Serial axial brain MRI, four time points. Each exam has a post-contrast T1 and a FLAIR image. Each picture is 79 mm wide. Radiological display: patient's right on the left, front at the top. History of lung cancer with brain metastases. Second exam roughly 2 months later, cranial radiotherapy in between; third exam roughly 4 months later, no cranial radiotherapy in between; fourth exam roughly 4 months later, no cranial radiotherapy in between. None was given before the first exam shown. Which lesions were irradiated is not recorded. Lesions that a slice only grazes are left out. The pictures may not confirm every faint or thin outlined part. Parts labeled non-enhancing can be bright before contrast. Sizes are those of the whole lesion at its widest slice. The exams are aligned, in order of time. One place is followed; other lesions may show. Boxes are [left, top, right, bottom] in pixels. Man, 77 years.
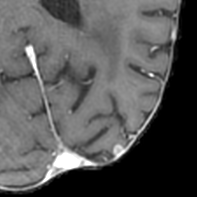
First exam: 6 × 5 mm, 0.07 mL, box [112, 143, 124, 156].
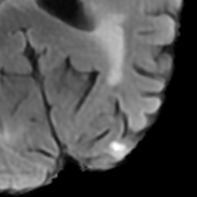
First exam, FLAIR: edema 6 × 4 mm at this level, 0.11 mL in all.
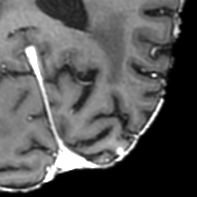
Second exam: 4 mm, 0.02 mL, box [115, 147, 124, 156].
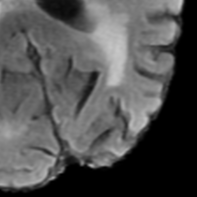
Second exam, FLAIR image.
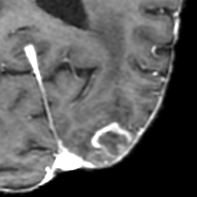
Third exam: 18 × 16 mm, 2.2 mL, box [89, 121, 133, 159].
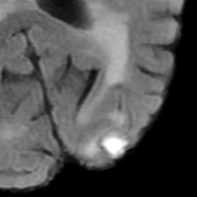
Third exam, FLAIR: edema 25 × 19 mm at this level, 11 mL in all.
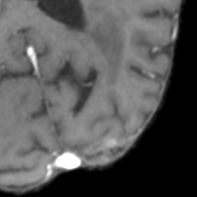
Fourth exam: 12 × 6 mm, 0.11 mL, parts at box [101, 158, 107, 161] and box [105, 138, 117, 149].
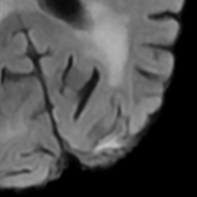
Fourth exam, FLAIR: no edema outlined at this level.
Target: a lesion in the left occipital lobe. On the second exam, it has shrunk from 6 to 4 mm (volume 0.07 to 0.02 mL). On the third exam, it is larger: 18 mm, previously 4 mm (volume 0.02 to 2.2 mL). On the fourth exam, it decreased from 18 to 12 mm.